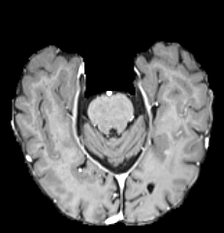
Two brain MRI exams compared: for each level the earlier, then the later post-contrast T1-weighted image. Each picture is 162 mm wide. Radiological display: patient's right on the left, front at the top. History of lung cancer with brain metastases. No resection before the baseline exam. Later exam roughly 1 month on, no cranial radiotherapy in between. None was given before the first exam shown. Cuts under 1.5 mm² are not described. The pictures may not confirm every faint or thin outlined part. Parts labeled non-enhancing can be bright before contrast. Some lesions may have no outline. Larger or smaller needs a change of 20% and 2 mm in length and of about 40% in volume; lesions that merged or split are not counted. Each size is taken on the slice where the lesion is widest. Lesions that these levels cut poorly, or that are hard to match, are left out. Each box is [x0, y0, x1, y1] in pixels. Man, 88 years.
Level 1, earlier: lesion in the left temporal lobe, 6 mm, box [163, 149, 171, 155].
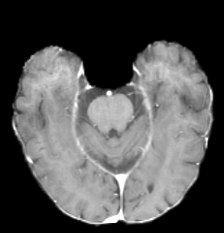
Level 1, later: the lesion in the left temporal lobe has no outline now; it measured 6 mm.
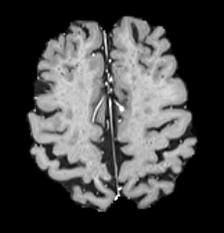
Level 2, earlier: lesion in the left frontal lobe, 6 mm, box [119, 107, 124, 112].
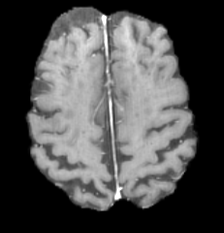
Level 2, later: the lesion in the left frontal lobe measures 4 mm, previously 6 mm (volume 0.07 to 0.03 mL), box [120, 108, 124, 112].
Findings: Among the lesions described: one no longer outlined.